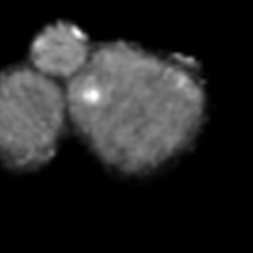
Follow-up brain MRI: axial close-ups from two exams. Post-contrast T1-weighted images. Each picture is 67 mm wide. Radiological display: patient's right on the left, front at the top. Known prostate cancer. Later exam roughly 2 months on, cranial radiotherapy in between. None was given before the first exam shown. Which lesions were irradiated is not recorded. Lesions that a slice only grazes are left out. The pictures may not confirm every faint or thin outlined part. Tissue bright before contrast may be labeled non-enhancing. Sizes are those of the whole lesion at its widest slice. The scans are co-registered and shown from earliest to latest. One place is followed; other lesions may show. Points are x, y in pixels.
First exam: 7 × 6 mm, 0.09 mL, (92, 94).
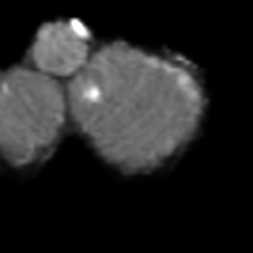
Second exam: 6 × 5 mm, 0.06 mL, (91, 92).
A metastasis in the left medial cerebellum is followed. On the second exam, it measures 6 mm, previously 7 mm (volume 0.09 to 0.06 mL).